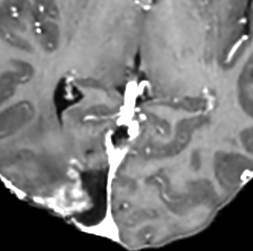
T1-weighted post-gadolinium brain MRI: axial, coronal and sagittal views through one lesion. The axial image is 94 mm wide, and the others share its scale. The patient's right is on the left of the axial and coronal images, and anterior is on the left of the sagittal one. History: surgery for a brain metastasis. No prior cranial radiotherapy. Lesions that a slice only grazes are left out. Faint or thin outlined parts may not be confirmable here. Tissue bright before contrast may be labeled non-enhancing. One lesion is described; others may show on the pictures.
Axial: 20 × 13 mm.
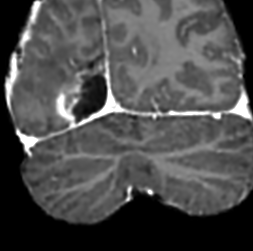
Coronal: 21 mm long and up to 4 mm thick.
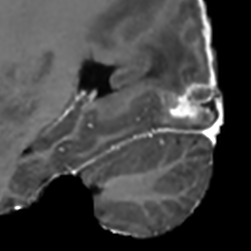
Sagittal: 18 × 15 mm in two parts.
- There is enhancement along the surgical cavity in the right cerebral hemisphere.
- It extends over 20 mm in the axial plane and 20 mm in height; volume 0.73 mL.